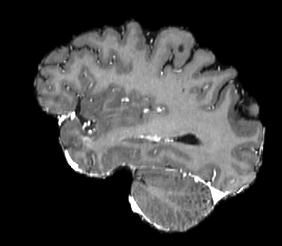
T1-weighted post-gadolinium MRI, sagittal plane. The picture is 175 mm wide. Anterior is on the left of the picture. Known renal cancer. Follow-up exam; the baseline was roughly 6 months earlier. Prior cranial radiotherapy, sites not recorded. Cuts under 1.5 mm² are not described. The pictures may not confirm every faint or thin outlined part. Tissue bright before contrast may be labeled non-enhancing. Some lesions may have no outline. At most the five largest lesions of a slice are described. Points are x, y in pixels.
{"cavity": "in the left frontoparietal region, 11 × 4 mm; (181, 48)"}